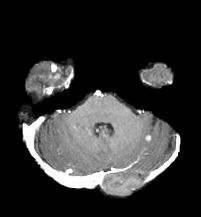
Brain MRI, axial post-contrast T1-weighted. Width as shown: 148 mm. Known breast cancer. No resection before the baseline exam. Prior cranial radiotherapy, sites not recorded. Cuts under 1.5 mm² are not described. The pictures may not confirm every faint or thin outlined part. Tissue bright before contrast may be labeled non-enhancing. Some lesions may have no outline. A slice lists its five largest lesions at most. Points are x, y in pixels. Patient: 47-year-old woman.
{"lesion 1": "enhancing nodule in the left cerebellar hemisphere, 6 × 5 mm; (149, 137)"}